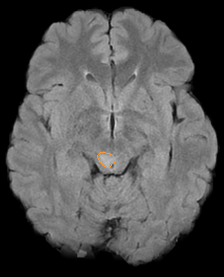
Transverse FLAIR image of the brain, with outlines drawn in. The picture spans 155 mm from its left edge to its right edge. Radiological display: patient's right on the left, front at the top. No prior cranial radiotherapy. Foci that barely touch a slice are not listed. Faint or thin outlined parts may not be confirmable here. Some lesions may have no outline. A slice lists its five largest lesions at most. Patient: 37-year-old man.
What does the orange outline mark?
Edema, covering 0.8 cm² of this slice.